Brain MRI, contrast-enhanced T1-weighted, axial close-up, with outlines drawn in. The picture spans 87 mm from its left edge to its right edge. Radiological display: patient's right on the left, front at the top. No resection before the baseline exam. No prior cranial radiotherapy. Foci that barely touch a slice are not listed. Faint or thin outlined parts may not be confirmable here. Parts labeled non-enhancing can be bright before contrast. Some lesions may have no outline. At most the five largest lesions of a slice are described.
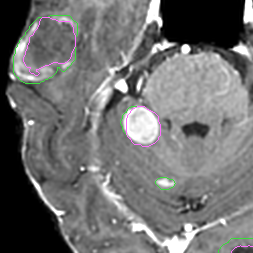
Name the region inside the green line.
A largely non-enhancing metastasis, 28 × 19 mm, lies in the right temporal lobe. It enhances as a rim around a non-enhancing center. Near the tentorium on the right there is a metastatic lesion, 15 × 13 mm. It has a part labeled non-enhancing. An enhancing metastasis in the right medial cerebellum measures 7 × 4 mm. There is a largely non-enhancing lesion in the left cerebral hemisphere, measuring 12 × 7 mm in the part shown.
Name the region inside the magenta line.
The part labeled non-enhancing, 22 × 16 mm.